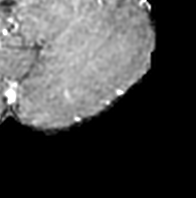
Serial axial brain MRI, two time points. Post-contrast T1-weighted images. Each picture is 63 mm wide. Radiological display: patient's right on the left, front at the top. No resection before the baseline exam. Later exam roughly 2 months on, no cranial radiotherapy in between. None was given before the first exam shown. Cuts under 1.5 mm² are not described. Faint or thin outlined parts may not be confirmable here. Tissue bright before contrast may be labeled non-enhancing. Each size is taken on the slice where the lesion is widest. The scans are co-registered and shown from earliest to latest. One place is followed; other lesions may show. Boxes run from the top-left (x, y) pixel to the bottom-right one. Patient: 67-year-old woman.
First exam: 4 mm, 0.009 mL, box (63, 89) to (72, 100).
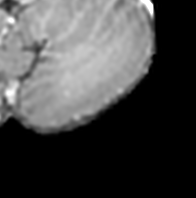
Second exam: 3 mm, 0.004 mL, faint, box (63, 90) to (70, 98).
- A metastasis in the left cerebellar hemisphere is followed.
- On the second exam, it measures 3 mm against 4 mm before (volume 0.009 to 0.004 mL).